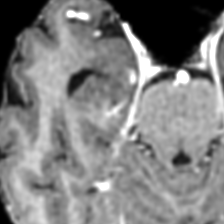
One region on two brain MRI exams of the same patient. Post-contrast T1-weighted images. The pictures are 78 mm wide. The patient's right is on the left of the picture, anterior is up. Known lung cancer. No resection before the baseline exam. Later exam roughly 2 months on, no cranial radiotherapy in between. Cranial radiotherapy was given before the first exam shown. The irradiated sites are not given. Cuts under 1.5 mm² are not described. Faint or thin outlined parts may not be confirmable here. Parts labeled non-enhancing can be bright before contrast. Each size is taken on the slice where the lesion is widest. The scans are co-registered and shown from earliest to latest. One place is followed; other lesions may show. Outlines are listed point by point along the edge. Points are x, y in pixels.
First exam: 7 × 5 mm, 0.06 mL, outline 129,67 138,72 135,86 127,83.
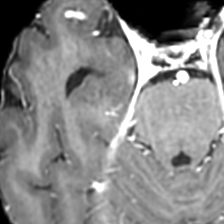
Second exam: 6 × 3 mm, 0.03 mL, outline 131,67 135,70 134,85 127,83.
{"lesion": "lesion in the right temporal lobe", "second exam": "measures 6 mm, previously 7 mm (volume 0.06 to 0.03 mL)"}